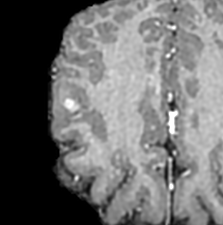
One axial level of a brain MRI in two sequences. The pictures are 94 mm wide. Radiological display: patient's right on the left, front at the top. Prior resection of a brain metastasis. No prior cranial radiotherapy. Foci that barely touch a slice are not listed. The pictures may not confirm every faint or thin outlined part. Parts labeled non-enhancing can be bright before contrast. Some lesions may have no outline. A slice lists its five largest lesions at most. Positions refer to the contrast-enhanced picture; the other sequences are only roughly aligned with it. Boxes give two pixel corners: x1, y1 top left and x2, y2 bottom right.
Post-contrast T1-weighted image.
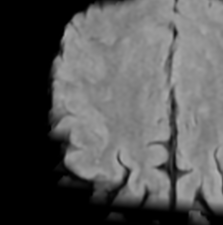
T2 FLAIR image.
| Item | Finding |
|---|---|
| Lesion 1 | enhancing metastasis in the right frontal lobe, 8 × 7 mm, no edema outlined; box x1=62 y1=97 x2=81 y2=113 |